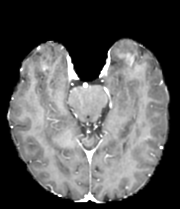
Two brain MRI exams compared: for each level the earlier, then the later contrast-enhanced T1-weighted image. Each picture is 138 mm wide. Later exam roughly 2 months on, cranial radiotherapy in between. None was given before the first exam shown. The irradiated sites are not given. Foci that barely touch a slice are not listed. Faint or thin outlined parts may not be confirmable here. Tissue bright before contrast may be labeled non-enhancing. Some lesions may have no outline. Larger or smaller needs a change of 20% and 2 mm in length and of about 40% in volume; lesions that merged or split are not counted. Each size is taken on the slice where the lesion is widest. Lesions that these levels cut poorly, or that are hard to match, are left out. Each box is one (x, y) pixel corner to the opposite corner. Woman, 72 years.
Level 1, earlier: lesion in the left parieto-occipital region, 3 mm, box (125, 187) to (128, 189).
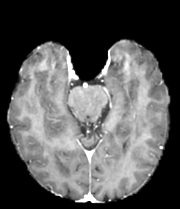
Level 1, later: the lesion in the left parieto-occipital region is no longer outlined (previously 3 mm).
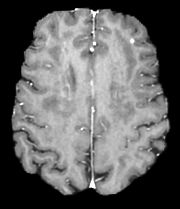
Level 2, earlier: lesion in the left frontal lobe, 5 mm, box (129, 38) to (135, 44).
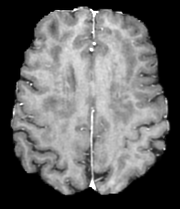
Level 2, later: the lesion in the left frontal lobe decreased from 5 to 3 mm, box (132, 40) to (135, 43).
- Among the lesions described: one smaller and one no longer outlined.